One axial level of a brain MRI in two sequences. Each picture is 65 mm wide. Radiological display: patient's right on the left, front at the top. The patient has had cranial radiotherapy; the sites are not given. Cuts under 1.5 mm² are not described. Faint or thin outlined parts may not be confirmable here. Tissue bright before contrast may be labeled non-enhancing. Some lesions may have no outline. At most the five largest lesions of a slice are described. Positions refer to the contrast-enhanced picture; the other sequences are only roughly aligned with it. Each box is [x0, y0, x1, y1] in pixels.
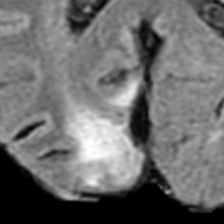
FLAIR image.
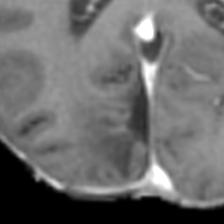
T1-weighted post-gadolinium image.
Findings: Postoperative cavity in the paramedian parieto-occipital region, 16 × 7 mm. T2/FLAIR-bright signal of 34 × 29 mm, edema or treatment change, borders it. Position: box [126, 91, 148, 147].
Impression: Surgical cavity.